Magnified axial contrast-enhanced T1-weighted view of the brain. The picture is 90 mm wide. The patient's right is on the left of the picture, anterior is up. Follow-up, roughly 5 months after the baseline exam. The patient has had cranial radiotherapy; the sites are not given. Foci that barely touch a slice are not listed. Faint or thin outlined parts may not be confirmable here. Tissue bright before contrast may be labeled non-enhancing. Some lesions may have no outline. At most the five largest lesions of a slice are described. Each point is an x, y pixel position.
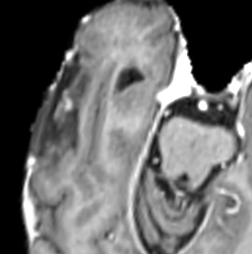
There is a surgical cavity in the right temporal lobe, 27 × 11 mm on this slice. Position: (69, 129). There is enhancing tissue at the cavity margin in the right temporal lobe, measuring 7 × 3 mm. In the picture: (68, 106).